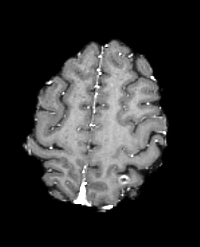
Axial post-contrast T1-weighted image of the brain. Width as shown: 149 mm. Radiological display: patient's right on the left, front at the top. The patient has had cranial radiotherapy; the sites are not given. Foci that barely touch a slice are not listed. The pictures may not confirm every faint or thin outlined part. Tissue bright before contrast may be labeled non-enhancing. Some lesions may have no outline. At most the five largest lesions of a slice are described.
An enhancing lesion, 10 × 8 mm, lies in the left parietal lobe. A non-enhancing core lies within it.